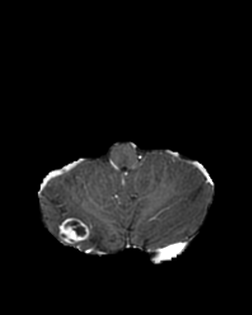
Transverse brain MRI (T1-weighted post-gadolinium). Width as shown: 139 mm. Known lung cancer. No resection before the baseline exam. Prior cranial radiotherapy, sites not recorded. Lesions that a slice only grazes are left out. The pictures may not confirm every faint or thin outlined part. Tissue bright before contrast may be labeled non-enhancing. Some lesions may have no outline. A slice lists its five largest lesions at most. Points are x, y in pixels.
There is a metastatic lesion in the right cerebellar hemisphere, measuring 18 × 16 mm. A non-enhancing core lies within it. Position: (72, 230).